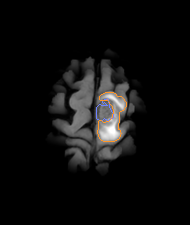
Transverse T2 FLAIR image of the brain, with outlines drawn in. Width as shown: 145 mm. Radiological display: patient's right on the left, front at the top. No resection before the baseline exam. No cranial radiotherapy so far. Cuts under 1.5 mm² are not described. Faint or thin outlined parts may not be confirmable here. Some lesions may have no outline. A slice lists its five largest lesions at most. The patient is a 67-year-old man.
Blue: tumor; orange: FLAIR-bright signal (edema).
Findings: There is a lesion over the left frontal region, measuring 17 × 14 mm. Bright T2/FLAIR signal (edema) of 37 × 21 mm surrounds it.